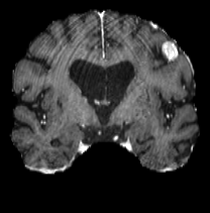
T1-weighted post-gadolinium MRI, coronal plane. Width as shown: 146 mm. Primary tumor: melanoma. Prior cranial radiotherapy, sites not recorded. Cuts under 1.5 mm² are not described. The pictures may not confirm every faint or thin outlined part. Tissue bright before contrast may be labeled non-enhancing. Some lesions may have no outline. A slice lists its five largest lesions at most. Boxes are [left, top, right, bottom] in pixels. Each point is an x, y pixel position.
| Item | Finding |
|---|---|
| Lesion 1 | plaque-like enhancing deposit over the left frontal region, 31 mm from end to end in two parts; parts at box [161, 41, 179, 62] and (191, 65) |